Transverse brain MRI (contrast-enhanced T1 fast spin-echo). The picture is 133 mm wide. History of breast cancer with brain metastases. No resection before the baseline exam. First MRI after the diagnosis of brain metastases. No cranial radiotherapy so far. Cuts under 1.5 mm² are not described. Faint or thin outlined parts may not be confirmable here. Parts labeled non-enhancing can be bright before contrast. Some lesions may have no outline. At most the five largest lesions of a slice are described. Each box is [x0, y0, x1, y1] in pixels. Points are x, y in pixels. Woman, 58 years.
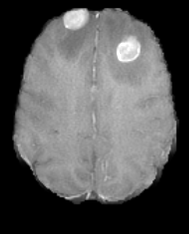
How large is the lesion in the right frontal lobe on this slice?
About 20 × 15 mm.
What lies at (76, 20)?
In the right frontal lobe there is a metastasis, 20 × 15 mm.
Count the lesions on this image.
Two: 20 × 15 mm in the right frontal lobe and 21 × 17 mm in the left frontal lobe.